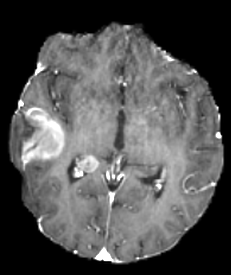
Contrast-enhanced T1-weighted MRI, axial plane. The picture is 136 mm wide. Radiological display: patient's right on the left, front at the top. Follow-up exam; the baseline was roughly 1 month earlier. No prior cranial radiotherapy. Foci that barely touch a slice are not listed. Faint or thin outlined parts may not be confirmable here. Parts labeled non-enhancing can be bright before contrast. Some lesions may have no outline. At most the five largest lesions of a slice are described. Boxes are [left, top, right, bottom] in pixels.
{"cavity": "in the right cerebral hemisphere, 36 × 30 mm; box [18, 107, 65, 166]", "lesion 1": "enhancing metastasis in the right cerebral hemisphere, 16 × 11 mm; box [76, 154, 100, 175]"}